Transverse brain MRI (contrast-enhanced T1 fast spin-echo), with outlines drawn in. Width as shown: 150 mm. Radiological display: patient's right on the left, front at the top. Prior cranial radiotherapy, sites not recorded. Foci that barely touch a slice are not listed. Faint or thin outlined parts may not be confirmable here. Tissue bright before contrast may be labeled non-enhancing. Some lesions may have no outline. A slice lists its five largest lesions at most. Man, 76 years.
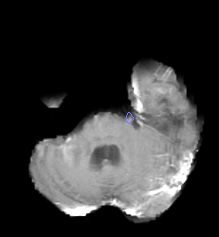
Blue: tumor.
In the left posterior fossa there is an enhancing metastasis, 7 × 4 mm.